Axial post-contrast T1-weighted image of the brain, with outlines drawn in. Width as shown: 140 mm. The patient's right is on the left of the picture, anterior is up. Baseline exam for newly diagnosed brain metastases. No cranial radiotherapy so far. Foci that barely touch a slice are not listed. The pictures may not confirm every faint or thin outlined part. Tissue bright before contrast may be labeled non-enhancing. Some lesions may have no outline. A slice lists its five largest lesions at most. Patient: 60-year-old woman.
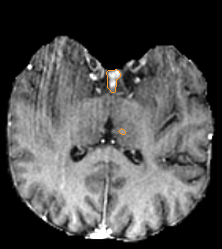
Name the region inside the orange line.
There is an enhancing metastasis in the paramedian frontal region, measuring 14 × 9 mm. In the left deep gray matter there is a poorly enhancing lesion, 4 mm.